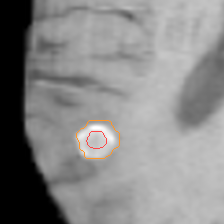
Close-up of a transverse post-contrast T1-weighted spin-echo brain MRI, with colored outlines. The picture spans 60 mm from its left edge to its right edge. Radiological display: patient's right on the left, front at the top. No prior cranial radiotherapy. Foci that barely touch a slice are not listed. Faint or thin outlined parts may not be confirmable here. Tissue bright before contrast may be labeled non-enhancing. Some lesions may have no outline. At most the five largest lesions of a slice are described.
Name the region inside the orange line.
An enhancing nodule, 12 × 11 mm, lies in the right temporoparietal region. It has a non-enhancing center.
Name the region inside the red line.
The non-enhancing core, 5 × 5 mm.